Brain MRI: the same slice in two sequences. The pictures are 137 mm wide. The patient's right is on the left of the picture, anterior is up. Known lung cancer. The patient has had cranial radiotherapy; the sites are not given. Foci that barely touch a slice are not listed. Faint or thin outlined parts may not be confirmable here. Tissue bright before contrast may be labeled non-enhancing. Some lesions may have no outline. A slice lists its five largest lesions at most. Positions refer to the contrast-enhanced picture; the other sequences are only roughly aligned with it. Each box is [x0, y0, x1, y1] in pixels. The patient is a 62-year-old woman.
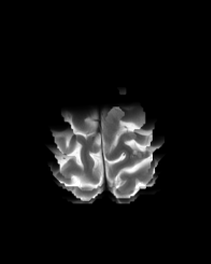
T2-weighted image.
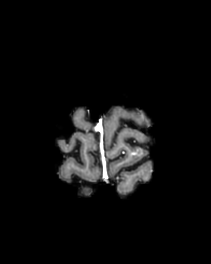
T1-weighted post-gadolinium image.
- In the left frontoparietal region there is an enhancing metastasis, 8 × 4 mm in two parts. Bright T2/FLAIR signal (edema or treatment change) of 5 mm is outlined beside it. Position: parts at box [131, 152, 139, 156] and box [138, 149, 142, 154].